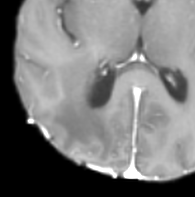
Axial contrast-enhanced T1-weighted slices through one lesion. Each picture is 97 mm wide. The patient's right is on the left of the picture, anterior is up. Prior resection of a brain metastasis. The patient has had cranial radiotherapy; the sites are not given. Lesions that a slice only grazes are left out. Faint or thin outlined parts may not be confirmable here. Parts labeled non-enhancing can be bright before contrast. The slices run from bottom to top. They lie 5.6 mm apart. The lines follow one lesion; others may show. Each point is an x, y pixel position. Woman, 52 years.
Slice 1: the lesion has no outline here.
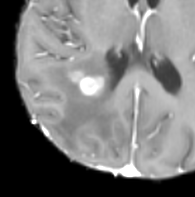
Slice 2: 22 × 14 mm, (89, 84).
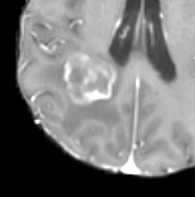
Slice 3: 28 × 27 mm, with a part labeled non-enhancing, (88, 78).
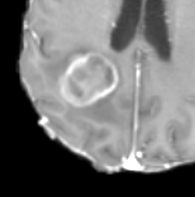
Slice 4: 32 × 28 mm, with a part labeled non-enhancing, (87, 78).
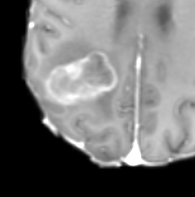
Slice 5: 37 × 27 mm, with a part labeled non-enhancing, (86, 78).
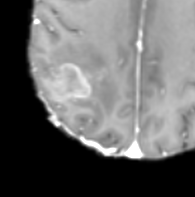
Slice 6: 31 × 21 mm, with a part labeled non-enhancing, (71, 81).
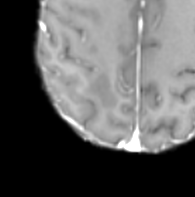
Slice 7: 6 × 5 mm, with a part labeled non-enhancing, (71, 72).
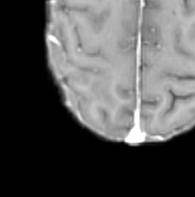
Slice 8: the lesion has no outline here.
- The images show a metastatic lesion in the right frontoparietal region.
- It measures 37 × 27 mm in the axial plane and 32 mm in total height, with a volume of 14 mL.
- The part labeled non-enhancing makes up 60% of its volume.